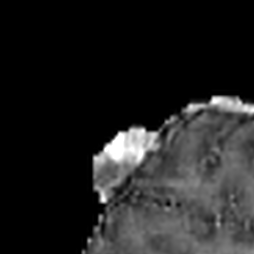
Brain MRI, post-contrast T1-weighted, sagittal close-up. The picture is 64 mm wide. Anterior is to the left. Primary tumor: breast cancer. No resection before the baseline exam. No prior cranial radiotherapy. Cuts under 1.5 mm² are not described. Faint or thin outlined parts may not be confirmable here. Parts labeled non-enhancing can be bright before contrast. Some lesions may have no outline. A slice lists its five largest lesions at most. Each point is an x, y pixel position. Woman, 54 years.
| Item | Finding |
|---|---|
| Lesion 1 | plaque-like enhancing deposit over the left frontal region, 15 × 10 mm; (129, 147) |
| Lesion 2 | sheet-like enhancing lesion over the left cerebral hemisphere, 21 mm from end to end in two parts in the part shown; parts at (176, 118) and (234, 106) |